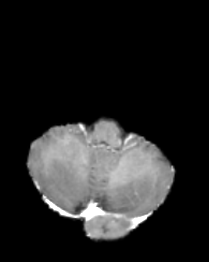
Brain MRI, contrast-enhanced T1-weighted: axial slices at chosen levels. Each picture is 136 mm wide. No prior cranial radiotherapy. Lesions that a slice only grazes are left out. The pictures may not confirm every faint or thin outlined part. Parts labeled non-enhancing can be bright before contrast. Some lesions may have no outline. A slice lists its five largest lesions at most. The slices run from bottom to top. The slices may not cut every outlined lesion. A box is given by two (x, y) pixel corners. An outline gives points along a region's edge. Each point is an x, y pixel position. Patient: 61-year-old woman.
Slice 1: No metastasis recorded here.
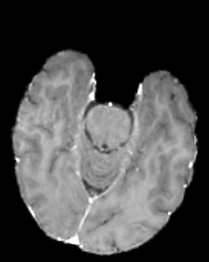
Slice 2: No lesion marked on this slice.
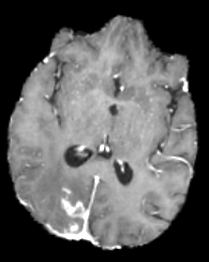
Slice 3: Enhancing tissue at the cavity margin in the right parieto-occipital region, 33 × 19 mm in two parts; surgical cavity in the right parieto-occipital region, 11 × 9 mm.
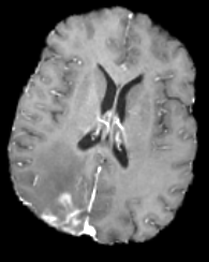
Slice 4: Enhancement along the surgical cavity in the right parieto-occipital region, 28 mm long and up to 10 mm thick; surgical cavity in the right parieto-occipital region, 5 × 3 mm.
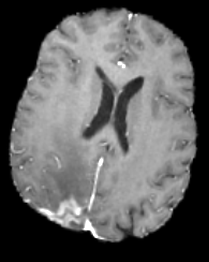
Slice 5: Enhancement along the surgical cavity in the right parieto-occipital region, 30 × 19 mm.
Surgical cavity in the right parieto-occipital region, 16 × 9 mm, with 7.7 mL of enhancing tissue at its margin. Surgical cavity in the right parieto-occipital region, 5 × 3 mm, with no outlined tumor touching it.